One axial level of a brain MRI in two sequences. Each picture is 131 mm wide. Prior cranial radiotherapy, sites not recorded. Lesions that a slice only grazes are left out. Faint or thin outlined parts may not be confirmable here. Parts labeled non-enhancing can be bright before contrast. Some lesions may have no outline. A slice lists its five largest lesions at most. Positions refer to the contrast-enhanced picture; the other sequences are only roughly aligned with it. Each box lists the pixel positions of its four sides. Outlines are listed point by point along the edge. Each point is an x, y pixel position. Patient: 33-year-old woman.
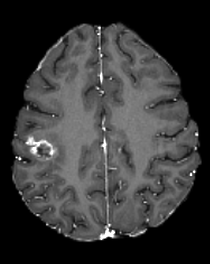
Contrast-enhanced T1-weighted image.
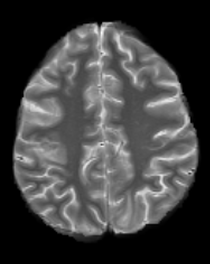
T2-weighted image.
Findings: There is a metastasis in the right frontoparietal region, measuring 21 × 14 mm. Its center does not enhance. Surrounding edema measures 24 × 18 mm on this slice. Location in the picture: outline (29, 135) (34, 136) (36, 140) (46, 139) (54, 144) (57, 150) (53, 160) (39, 161) (30, 153) (30, 148) (26, 144). There is a metastasis in the right frontal lobe, measuring 2 mm. It is faint on this slice. Location in the picture: box left=90, top=70, right=93, bottom=72.
Impression: Multiple brain metastases.